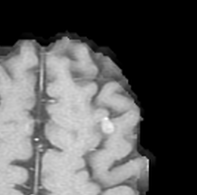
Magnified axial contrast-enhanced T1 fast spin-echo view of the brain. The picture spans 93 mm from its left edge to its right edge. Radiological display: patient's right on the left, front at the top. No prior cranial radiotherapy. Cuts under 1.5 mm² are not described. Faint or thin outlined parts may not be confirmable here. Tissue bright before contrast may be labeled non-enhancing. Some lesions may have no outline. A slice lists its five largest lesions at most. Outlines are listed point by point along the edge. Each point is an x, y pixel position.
A lesion in the left frontal lobe measures 9 × 8 mm. Location in the picture: outline 106,118 115,126 110,136 104,136 100,132 100,121.